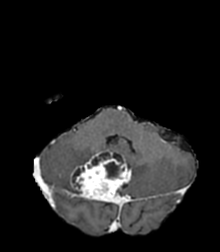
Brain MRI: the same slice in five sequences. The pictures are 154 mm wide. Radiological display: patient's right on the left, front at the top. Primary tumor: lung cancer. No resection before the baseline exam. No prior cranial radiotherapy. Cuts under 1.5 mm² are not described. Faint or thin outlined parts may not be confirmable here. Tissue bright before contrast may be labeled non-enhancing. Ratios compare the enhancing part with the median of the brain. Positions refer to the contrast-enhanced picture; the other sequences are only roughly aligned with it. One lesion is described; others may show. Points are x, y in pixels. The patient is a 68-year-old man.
Contrast-enhanced T1-weighted image.
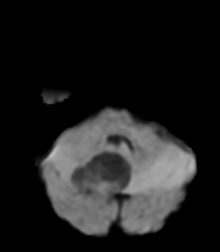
Diffusion-weighted image.
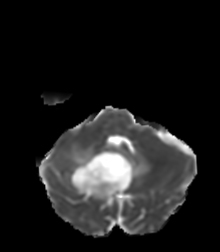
ADC map.
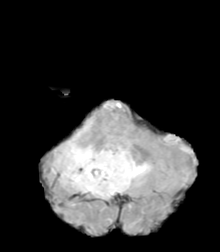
Susceptibility-weighted image.
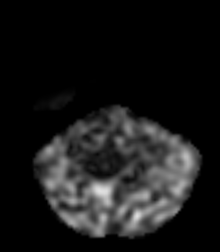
Arterial spin labeling perfusion image.
Findings: An enhancing metastasis, 44 × 37 mm, lies in the medial cerebellum, mostly on the right. It is partly non-enhancing. In the picture: (106, 172). The ADC of the enhancing part is about 2.2 times that of brain. There is no marked susceptibility signal loss in it. The ASL signal of the enhancing part is about 0.8 times that of brain.